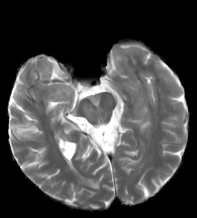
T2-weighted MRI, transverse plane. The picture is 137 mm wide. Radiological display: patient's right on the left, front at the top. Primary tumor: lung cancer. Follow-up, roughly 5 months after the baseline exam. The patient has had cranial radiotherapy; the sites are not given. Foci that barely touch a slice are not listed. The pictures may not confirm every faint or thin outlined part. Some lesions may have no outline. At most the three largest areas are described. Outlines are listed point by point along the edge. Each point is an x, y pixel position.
Edema of 32 × 17 mm is seen at this level, with no outlined lesion in it. Extent of the bright signal: outline (66, 159) (71, 160) (73, 162) (75, 168) (87, 179) (92, 179) (94, 181) (100, 180) (100, 190) (99, 191) (90, 191) (86, 188) (82, 188) (78, 192) (75, 192) (74, 191) (75, 184) (69, 177) (63, 173) (63, 168) (65, 166).